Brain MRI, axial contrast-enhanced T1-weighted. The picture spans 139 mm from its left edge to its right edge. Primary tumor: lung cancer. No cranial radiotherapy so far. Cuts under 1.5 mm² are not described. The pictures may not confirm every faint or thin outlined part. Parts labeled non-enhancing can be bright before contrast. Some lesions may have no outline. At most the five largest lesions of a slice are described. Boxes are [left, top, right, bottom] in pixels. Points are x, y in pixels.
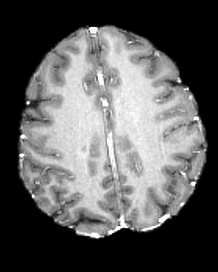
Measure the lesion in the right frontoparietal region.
About 10 × 7 mm.
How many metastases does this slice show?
One: 10 × 7 mm in the right frontoparietal region.
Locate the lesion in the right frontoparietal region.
Box [78, 146, 89, 160].